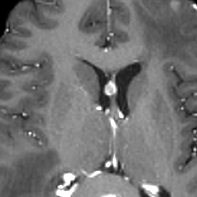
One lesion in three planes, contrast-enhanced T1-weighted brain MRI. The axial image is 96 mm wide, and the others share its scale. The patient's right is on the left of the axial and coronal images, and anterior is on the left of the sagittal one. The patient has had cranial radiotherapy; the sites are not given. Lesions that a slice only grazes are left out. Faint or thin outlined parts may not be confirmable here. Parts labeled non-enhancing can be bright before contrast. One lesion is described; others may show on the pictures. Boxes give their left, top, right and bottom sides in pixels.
Axial: 8 × 7 mm, box left=103, top=80, right=118, bottom=96.
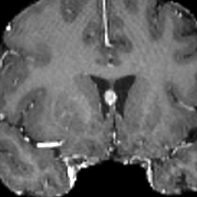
Coronal: 8 × 7 mm, box left=103, top=89, right=118, bottom=104.
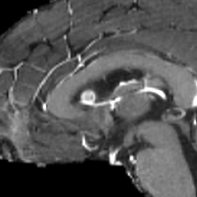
Sagittal: 9 × 8 mm, box left=80, top=89, right=97, bottom=105.
The images show an enhancing lesion near the midline. It measures 8 × 7 mm in the axial plane and 8 mm in total height, with a volume of 0.17 mL.